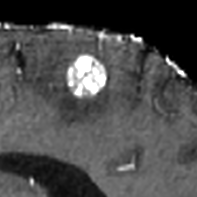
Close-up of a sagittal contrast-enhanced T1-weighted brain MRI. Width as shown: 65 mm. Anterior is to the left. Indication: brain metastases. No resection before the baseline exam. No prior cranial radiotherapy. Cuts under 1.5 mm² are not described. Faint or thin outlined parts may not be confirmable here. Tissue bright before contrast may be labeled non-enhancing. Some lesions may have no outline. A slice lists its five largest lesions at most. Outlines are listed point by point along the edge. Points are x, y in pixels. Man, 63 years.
In the left frontoparietal region there is a metastatic lesion, 16 × 14 mm. In the picture: outline 81,51 105,65 105,87 95,99 75,99 67,85 67,68.